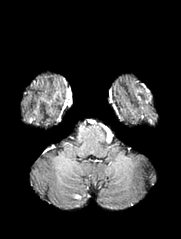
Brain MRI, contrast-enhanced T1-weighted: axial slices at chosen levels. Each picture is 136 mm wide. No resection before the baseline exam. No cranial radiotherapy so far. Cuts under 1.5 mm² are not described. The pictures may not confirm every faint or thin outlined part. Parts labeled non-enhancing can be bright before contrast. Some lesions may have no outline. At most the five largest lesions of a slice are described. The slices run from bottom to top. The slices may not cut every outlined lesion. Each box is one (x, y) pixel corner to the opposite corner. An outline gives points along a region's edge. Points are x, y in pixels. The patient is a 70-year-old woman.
Slice 1: Enhancing metastasis in the right cerebellar hemisphere, 8 × 5 mm, (76, 196); enhancing metastasis in the left temporal lobe, 17 × 11 mm, (142, 95).
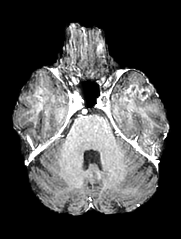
Slice 2: Metastasis in the left temporal lobe, 22 × 15 mm, (133, 92).
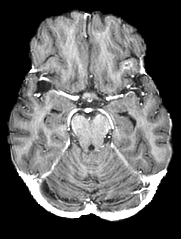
Slice 3: Metastasis in the left frontal lobe, 11 × 9 mm, (127, 64).
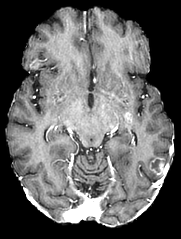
Slice 4: Enhancing metastasis in the right frontal lobe, 10 × 7 mm, (36, 63); enhancing nodule in the left cerebral hemisphere, 9 × 7 mm, (128, 116); enhancing lesion in the left temporal lobe, 15 × 13 mm, (157, 165).
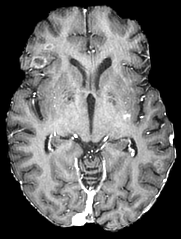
Slice 5: Enhancing metastasis in the right frontal lobe, 14 × 11 mm, (38, 61); faint lesion in the right frontal lobe, 8 × 6 mm, (50, 46); enhancing nodule in the left cerebral hemisphere, 6 × 6 mm, (127, 116); metastasis in the left temporal lobe, 8 × 7 mm, (159, 165).
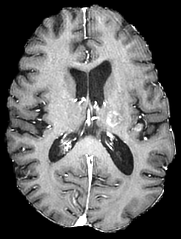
Slice 6: Enhancing metastasis in the left subinsular region, 14 × 12 mm, (113, 118); enhancing metastasis in the left cerebral hemisphere, 7 × 6 mm, (138, 127).
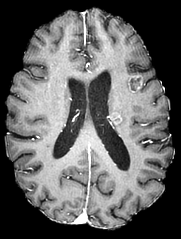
Slice 7: Metastatic lesion in the left subinsular region, 11 × 9 mm, (116, 118); poorly enhancing lesion in the left frontal lobe, 16 × 12 mm, (135, 82).
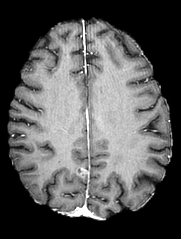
Slice 8: Enhancing nodule in the right parietal lobe, 10 × 8 mm, (81, 172).
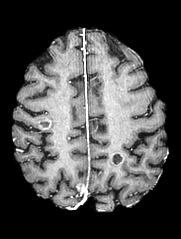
Slice 9: Metastatic lesion in the right frontoparietal region, 12 × 11 mm, (45, 124); enhancing metastasis in the right parieto-occipital region, 8 × 7 mm, (79, 188); faint lesion in the left parietal lobe, 12 × 12 mm, (117, 159).
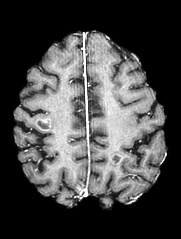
Slice 10: Enhancing lesion in the right frontoparietal region, 14 × 12 mm, (43, 124); enhancing metastasis in the right parieto-occipital region, 5 × 4 mm, (78, 187); poorly enhancing lesion in the left parietal lobe, 10 × 10 mm, (117, 158).
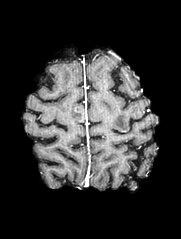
Slice 11: Faint lesion in the right frontoparietal region, 8 × 6 mm, (79, 110); enhancing lesion in the left frontoparietal region, 6 × 3 mm in two parts, parts at (121, 130) and (127, 128).
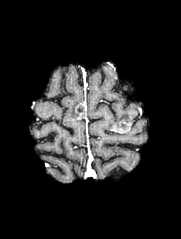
Slice 12: Metastasis in the right frontoparietal region, 12 × 10 mm, (80, 109); enhancing lesion in the left frontoparietal region, 16 × 11 mm, (123, 126).
The exam shows 16 outlined metastases, 12 mL in all. The largest by volume, 22 × 15 mm, is in the left temporal lobe. 15 lie above the tentorium and one below it.